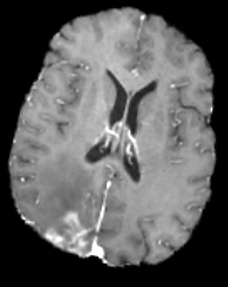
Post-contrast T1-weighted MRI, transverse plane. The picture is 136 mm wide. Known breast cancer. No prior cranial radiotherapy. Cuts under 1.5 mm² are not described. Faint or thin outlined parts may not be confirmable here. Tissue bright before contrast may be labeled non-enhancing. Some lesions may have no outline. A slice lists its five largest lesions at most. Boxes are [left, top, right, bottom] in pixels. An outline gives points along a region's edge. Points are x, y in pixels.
- A resection cavity of 5 mm lies in the right parieto-occipital region. Position: box [67, 234, 72, 241].
- Enhancement along the surgical cavity, 28 mm long and up to 10 mm thick, lies in the right parieto-occipital region. In the picture: outline 68,211 76,211 79,214 79,218 82,225 86,227 88,230 90,230 84,237 90,245 85,250 80,251 78,253 75,251 68,250 65,246 62,246 58,243 54,245 44,237 45,234 49,233 59,234 61,237 65,237 68,240 71,237 71,228 63,221 63,216.